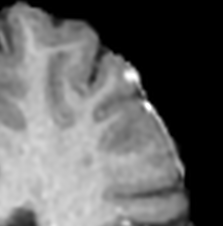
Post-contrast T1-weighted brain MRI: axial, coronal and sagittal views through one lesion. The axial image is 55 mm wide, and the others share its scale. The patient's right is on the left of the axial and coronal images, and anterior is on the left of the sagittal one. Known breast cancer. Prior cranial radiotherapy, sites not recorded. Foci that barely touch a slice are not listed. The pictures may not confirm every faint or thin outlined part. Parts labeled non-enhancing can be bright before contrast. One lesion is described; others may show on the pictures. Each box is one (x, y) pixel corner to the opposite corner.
Axial: 5 mm, box (121, 67) to (139, 85).
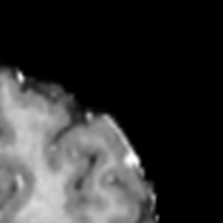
Coronal: 4 mm, box (121, 153) to (139, 170).
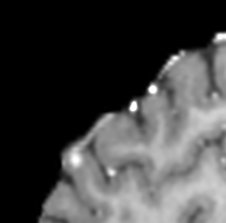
Sagittal: 4 mm, box (68, 153) to (85, 170).
The images show a metastasis in the left frontal lobe. It measures 5 mm in the axial plane and 4 mm in total height, with a volume of 0.03 mL.